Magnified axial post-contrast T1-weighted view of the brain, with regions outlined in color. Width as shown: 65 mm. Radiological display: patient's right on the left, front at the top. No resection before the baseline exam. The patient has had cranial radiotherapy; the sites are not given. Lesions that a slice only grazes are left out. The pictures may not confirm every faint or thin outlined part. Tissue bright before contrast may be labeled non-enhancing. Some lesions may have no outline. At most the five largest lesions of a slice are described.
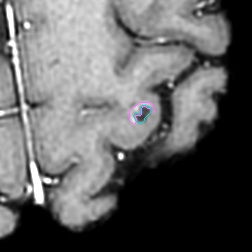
Magenta: tumor; cyan: surgical cavity.
Findings: Postoperative cavity in the left frontoparietal region, 5 mm. There is enhancement along the surgical cavity in the left frontoparietal region, measuring 7 × 4 mm. It is faint on this slice.